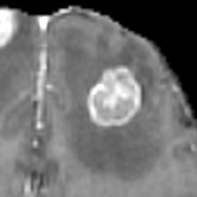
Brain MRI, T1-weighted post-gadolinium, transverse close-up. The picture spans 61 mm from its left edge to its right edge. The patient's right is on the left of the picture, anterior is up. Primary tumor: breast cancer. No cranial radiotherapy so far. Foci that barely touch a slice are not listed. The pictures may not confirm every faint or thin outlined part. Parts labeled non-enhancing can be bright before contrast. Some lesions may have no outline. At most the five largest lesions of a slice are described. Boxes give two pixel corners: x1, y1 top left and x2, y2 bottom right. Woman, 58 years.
An enhancing mass, 13 × 7 mm in the part shown, lies in the right frontal lobe. In the picture: box x1=0 y1=6 x2=18 y2=47. In the left frontal lobe there is an enhancing lesion, 21 × 17 mm. Location in the picture: box x1=87 y1=65 x2=142 y2=126.